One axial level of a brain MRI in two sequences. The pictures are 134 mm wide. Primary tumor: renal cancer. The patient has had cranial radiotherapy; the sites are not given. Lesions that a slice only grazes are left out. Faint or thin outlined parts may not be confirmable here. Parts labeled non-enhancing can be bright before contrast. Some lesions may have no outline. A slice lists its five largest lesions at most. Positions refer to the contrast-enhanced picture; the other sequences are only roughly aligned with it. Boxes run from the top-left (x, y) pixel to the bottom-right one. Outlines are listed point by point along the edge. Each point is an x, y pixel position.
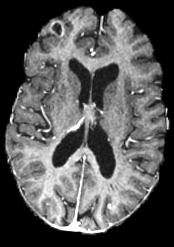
Contrast-enhanced T1-weighted image.
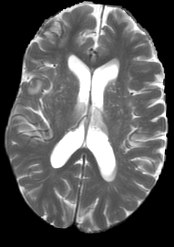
T2-weighted image.
{"lesions on this slice": 2, "lesion 1": "ring-enhancing lesion in the right frontal lobe, 15 × 12 mm, rim-enhancing; outline 53,20 60,20 65,25 64,36 57,37 51,33 50,24", "lesion 2": "enhancing metastasis in the left parieto-occipital region, 5 mm; box (108, 203) to (111, 209)"}